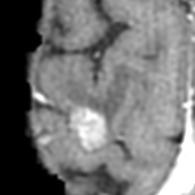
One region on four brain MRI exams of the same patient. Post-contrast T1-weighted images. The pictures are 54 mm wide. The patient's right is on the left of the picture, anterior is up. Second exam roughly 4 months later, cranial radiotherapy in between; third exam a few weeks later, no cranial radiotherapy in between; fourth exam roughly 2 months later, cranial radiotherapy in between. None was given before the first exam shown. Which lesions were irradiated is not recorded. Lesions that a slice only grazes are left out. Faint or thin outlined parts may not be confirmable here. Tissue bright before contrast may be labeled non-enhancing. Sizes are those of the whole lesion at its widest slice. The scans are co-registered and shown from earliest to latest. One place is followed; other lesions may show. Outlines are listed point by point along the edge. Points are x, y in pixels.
First exam: 13 × 10 mm, 0.68 mL, outline 79,107 92,107 107,120 107,141 96,150 79,147 69,126.
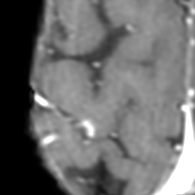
Second exam: 6 × 4 mm, 0.08 mL, outline 84,117 95,123 96,135 93,139 88,138 87,130 79,127.
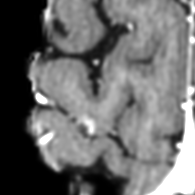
Third exam: 6 × 3 mm, 0.05 mL, outline 83,116 88,116 90,118 95,119 96,121 95,133 88,132 87,127 83,123.
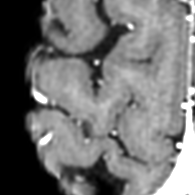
Fourth exam: no lesion outlined at this place.
Findings: Target: a metastasis in the right frontoparietal region. On the second exam, it is smaller: 6 mm, previously 13 mm (volume 0.68 to 0.08 mL). On the third exam, it measures 6 mm against 6 mm before (volume 0.08 to 0.05 mL). On the fourth exam, it is no longer outlined (previously 6 mm).
Impression: Lesion in the right frontoparietal region: no longer outlined.